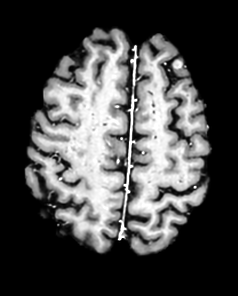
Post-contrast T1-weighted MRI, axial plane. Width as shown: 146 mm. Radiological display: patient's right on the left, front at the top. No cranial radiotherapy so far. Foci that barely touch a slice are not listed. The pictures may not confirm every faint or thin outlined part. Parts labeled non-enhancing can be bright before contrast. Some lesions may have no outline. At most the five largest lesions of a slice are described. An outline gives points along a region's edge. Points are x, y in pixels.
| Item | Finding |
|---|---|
| Lesion 1 | enhancing metastasis in the left frontal lobe, 7 × 6 mm; outline 177,59 181,60 183,65 181,69 175,70 173,68 173,62 |